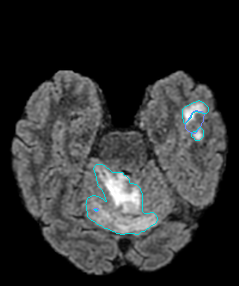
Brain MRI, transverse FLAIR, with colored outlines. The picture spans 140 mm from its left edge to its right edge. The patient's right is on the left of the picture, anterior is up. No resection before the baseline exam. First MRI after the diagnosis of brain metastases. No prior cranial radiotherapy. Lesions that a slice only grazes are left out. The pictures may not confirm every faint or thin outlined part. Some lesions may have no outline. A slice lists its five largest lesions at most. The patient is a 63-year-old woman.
Blue: tumor; cyan: FLAIR-bright signal (edema).
This slice shows two metastases. In the right cerebellar hemisphere there is a metastasis, 2 mm. Surrounding edema measures 49 × 33 mm on this slice. A metastasis in the left temporal lobe measures 14 × 9 mm. T2/FLAIR-bright signal of 17 × 10 mm, in keeping with edema, is outlined beside it.